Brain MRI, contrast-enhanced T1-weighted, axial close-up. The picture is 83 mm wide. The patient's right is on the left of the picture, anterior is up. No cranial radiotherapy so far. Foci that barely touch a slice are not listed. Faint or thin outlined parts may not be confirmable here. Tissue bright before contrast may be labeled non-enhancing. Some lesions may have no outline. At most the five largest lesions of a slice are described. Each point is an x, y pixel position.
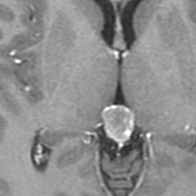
- Near the midline there is a metastatic lesion, 18 × 15 mm. Position: (118, 119).